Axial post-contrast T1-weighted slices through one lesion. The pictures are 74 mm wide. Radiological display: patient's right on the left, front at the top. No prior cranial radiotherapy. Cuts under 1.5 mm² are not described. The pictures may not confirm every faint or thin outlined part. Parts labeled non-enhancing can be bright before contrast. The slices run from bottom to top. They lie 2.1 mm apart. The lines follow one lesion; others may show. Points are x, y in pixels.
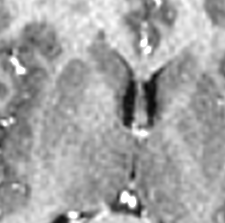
Slice 1: the lesion has no outline here.
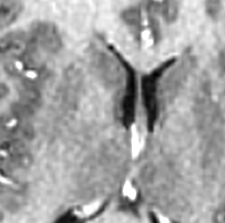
Slice 2: 3 mm, faint, (94, 141).
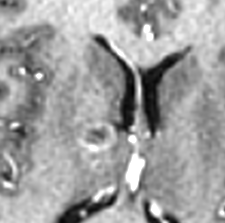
Slice 3: 16 × 13 mm, with a non-enhancing core, (94, 140).
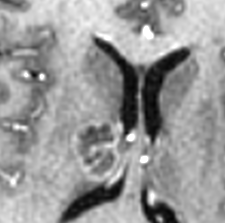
Slice 4: 21 × 17 mm, with a non-enhancing core, (96, 142).
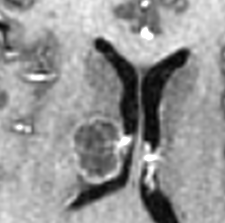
Slice 5: 22 × 18 mm, with a non-enhancing core, (96, 141).
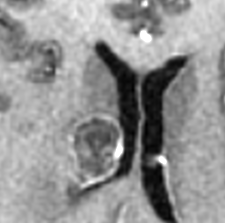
Slice 6: 24 × 19 mm, with a non-enhancing core, (95, 142).
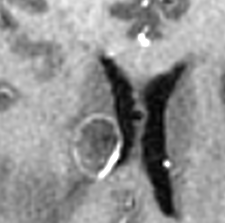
Slice 7: 22 × 16 mm, with a non-enhancing core, (96, 145).
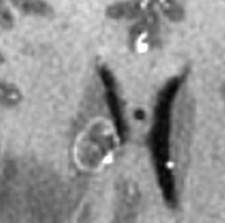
Slice 8: 19 × 16 mm, with a non-enhancing core, (94, 143).
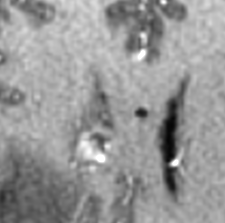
Slice 9: 12 × 11 mm, with a non-enhancing core, (95, 145).
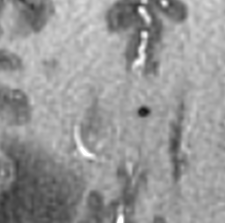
Slice 10: 6 × 4 mm in two parts, faint, parts at (92, 137) and (100, 145).
Findings: There is a lesion in the right cerebral hemisphere. Overall size: 24 × 19 mm axially, 18 mm craniocaudally; volume 3.2 mL. About 52% of the lesion does not enhance.